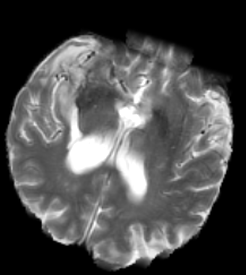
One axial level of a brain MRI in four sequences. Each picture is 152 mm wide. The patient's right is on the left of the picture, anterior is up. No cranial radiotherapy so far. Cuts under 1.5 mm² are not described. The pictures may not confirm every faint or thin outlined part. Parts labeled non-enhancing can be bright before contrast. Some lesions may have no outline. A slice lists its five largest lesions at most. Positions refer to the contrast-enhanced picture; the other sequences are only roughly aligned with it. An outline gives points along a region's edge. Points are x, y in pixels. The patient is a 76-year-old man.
T2-weighted image.
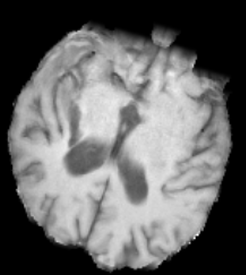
Pre-contrast T1-weighted image.
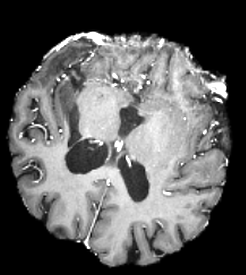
Contrast-enhanced T1-weighted image.
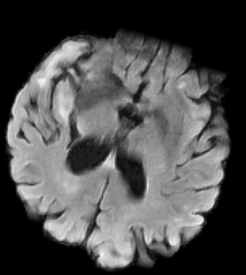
T2 FLAIR image.
{"cavity": "in the right cerebral hemisphere, 17 × 10 mm, edema 24 × 12 mm; outline 72,65 76,65 84,73 85,80 82,91 73,90 71,77 68,76 66,72 66,69 70,68, leaving out outline 72,71 75,71 76,72 77,76 78,77 80,77 80,80 77,80 76,78 73,76", "lesion 1": "enhancing tissue at the cavity margin in the right cerebral hemisphere, 8 × 3 mm, faint; outline 71,70 76,72 77,76 78,77 80,77 80,80 77,80 72,75"}